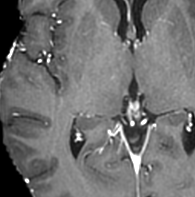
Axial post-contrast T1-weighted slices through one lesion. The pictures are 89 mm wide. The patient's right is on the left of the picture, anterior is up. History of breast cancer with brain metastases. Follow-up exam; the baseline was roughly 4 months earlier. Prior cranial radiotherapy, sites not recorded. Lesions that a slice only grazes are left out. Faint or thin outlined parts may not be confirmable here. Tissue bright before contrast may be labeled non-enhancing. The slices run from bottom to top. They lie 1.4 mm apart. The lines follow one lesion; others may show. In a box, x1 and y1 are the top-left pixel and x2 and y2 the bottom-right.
Slice 1: the lesion has no outline here.
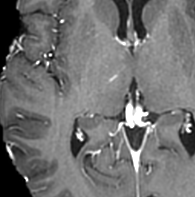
Slice 2: 4 mm, box x1=110 y1=73 x2=119 y2=81.
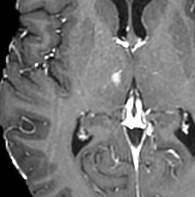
Slice 3: 8 × 5 mm, box x1=111 y1=70 x2=122 y2=86.
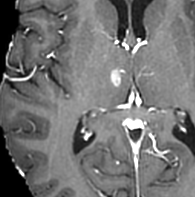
Slice 4: 8 × 6 mm, box x1=110 y1=69 x2=123 y2=87.
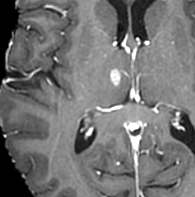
Slice 5: 8 × 7 mm, box x1=108 y1=69 x2=123 y2=86.
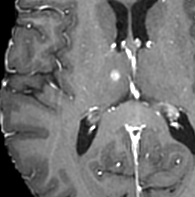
Slice 6: 6 × 6 mm, box x1=110 y1=70 x2=121 y2=83.
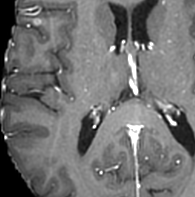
Slice 7: 3 mm, faint, box x1=112 y1=72 x2=118 y2=78.
Findings: The images show an enhancing nodule in the right deep gray matter. It measures 8 × 7 mm in the axial plane and 8 mm in total height, with a volume of 0.20 mL.